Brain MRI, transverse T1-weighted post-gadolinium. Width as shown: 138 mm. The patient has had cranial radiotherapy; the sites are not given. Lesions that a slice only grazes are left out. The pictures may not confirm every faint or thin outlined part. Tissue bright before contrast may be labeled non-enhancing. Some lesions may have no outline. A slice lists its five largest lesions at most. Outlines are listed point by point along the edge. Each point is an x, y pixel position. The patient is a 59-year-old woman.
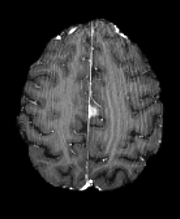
- A metastasis near the midline measures 11 × 8 mm. Location in the picture: outline 90,105 92,106 95,105 99,108 98,112 99,115 96,117 92,117 90,119.